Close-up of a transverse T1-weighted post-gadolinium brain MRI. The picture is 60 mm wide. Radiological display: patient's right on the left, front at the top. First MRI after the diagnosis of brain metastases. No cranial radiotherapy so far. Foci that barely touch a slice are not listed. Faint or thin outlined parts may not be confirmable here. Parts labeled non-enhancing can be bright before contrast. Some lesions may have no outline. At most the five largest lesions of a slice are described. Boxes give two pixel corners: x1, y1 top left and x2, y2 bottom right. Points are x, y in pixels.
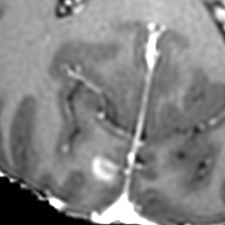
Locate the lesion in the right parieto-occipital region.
Box x1=92 y1=155 x2=118 y2=182.
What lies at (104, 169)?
A metastasis in the right parieto-occipital region measures 9 × 7 mm.